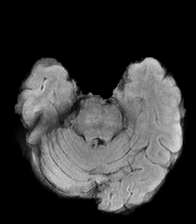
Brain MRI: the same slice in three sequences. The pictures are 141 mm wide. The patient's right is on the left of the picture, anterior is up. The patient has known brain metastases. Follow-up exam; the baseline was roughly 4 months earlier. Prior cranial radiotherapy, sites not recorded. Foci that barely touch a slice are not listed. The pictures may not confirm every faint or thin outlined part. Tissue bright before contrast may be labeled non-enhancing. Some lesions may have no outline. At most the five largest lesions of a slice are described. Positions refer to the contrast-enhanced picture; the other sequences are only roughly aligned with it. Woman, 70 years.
FLAIR image.
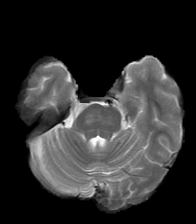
T2-weighted image.
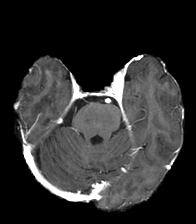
Post-contrast T1-weighted image.
- A thin, surface-based enhancing metastasis, 21 × 14 mm, lies over the left frontotemporal region.